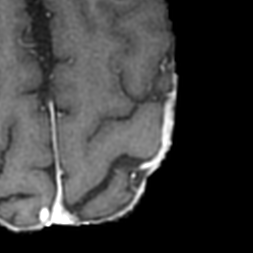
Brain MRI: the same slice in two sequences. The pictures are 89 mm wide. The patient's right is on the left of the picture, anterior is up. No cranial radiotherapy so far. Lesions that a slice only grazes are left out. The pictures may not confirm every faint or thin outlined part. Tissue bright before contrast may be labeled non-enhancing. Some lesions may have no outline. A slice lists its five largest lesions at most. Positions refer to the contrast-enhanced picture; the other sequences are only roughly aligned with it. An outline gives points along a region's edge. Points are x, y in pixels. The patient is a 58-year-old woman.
T1-weighted post-gadolinium image.
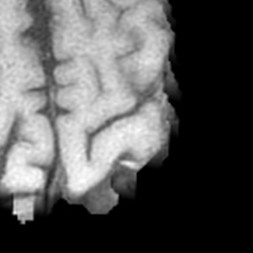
Unenhanced T1-weighted image.
A sheet-like enhancing lesion over the left frontoparietal region measures 29 mm long and up to 4 mm thick. Location in the picture: outline (171, 92) (175, 92) (176, 97) (173, 108) (175, 117) (171, 132) (171, 147) (161, 165) (155, 171) (150, 171) (145, 168) (145, 163) (151, 160) (162, 147) (164, 109).